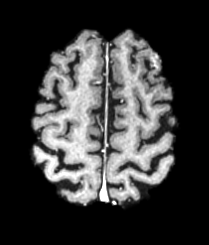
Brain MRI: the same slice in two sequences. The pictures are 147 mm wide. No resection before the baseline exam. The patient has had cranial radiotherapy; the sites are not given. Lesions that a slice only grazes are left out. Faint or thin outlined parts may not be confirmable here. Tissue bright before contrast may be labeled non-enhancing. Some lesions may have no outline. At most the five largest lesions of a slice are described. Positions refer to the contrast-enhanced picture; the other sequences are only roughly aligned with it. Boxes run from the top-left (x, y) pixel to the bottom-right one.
Contrast-enhanced T1-weighted image.
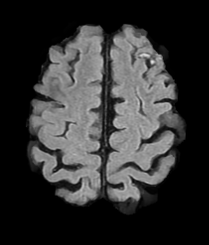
T2 FLAIR image.
An enhancing lesion in the left frontal lobe measures 9 × 5 mm. Edema of 6 × 2 mm is outlined next to it on this slice. Position: box (151, 55) to (158, 68).